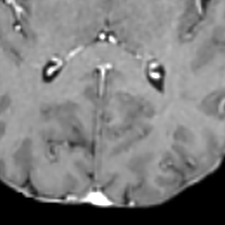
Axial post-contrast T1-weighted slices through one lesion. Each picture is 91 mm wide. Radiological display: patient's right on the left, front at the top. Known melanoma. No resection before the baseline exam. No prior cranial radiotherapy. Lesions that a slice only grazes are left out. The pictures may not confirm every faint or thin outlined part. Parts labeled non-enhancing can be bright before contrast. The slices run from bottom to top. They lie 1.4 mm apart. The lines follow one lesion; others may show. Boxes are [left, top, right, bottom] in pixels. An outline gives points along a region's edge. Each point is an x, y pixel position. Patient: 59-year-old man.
Slice 1: the lesion has no outline here.
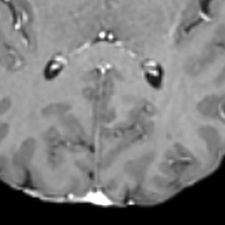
Slice 2: 3 mm, faint, box [62, 180, 68, 186].
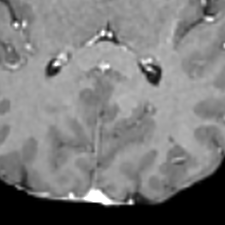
Slice 3: 7 × 5 mm, with a part labeled non-enhancing, outline 68,174 76,176 79,185 63,188 61,181.
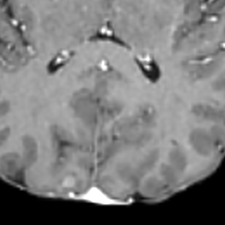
Slice 4: 7 × 6 mm, with a part labeled non-enhancing, outline 68,175 77,177 78,185 74,187 63,187 62,177.
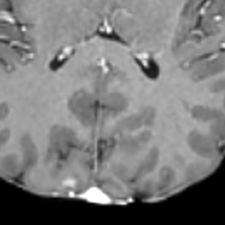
Slice 5: 7 × 5 mm, with a part labeled non-enhancing, outline 68,174 72,174 79,185 63,188 61,181.
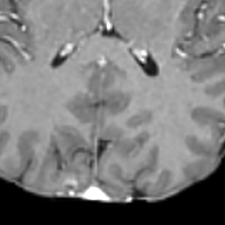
Slice 6: 7 × 5 mm, outline 64,177 74,177 79,182 79,186 63,187 62,181.
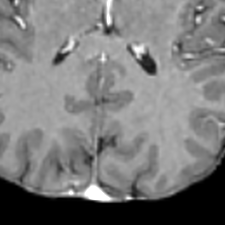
Slice 7: 7 × 3 mm, faint, outline 68,180 79,180 80,184 78,187 63,187 62,183.
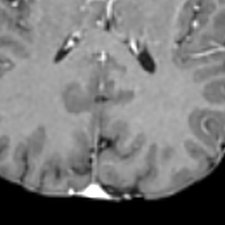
Slice 8: the lesion has no outline here.
There is a metastatic lesion in the right parieto-occipital region. It measures 7 × 6 mm in the axial plane and 8 mm in total height, with a volume of 0.16 mL. The part labeled non-enhancing makes up 65% of its volume.